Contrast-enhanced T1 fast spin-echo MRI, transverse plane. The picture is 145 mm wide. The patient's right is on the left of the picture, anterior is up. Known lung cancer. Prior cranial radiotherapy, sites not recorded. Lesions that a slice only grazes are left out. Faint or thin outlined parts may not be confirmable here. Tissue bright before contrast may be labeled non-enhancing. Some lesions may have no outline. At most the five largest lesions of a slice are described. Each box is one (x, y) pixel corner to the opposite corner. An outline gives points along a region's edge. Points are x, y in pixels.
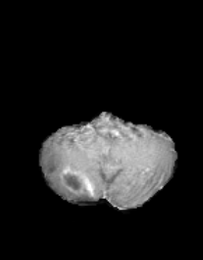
There is a surgical cavity in the right cerebellar hemisphere, 27 × 11 mm on this slice. Position: outline 69,170 72,170 79,177 82,182 89,187 89,189 91,190 92,193 92,197 86,196 86,194 82,193 81,190 72,190 67,184 65,184 62,180 63,179 63,173 65,173. There is enhancing tissue at the cavity margin in the right cerebellar hemisphere, measuring 30 × 17 mm in three parts. Location in the picture: parts at outline 64,169 70,170 76,169 83,176 86,174 87,177 85,179 86,180 92,180 91,182 94,186 96,184 95,196 93,197 93,199 88,199 87,197 79,196 77,193 75,193 74,190 82,190 84,193 86,193 87,196 89,197 92,196 91,191 89,190 89,188 85,184 82,183 75,174 70,170 67,173 63,173 and box (63, 183) to (69, 187) and box (69, 189) to (71, 191).